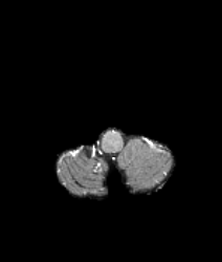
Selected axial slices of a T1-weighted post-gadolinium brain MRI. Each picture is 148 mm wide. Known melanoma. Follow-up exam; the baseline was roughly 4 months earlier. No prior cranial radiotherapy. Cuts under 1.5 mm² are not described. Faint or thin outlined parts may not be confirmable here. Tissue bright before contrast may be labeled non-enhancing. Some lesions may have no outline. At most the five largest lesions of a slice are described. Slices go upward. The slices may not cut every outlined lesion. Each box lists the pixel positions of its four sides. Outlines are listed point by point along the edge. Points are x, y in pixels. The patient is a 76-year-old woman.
Slice 1: Enhancing metastasis in the right cerebellar hemisphere, 8 × 5 mm in two parts, parts at outline (98, 163) (100, 163) (101, 166) (97, 168) (97, 173) (94, 173) (94, 170) (96, 169) (95, 167) (97, 166) (97, 164) and outline (100, 169) (102, 169) (101, 171) (99, 171).
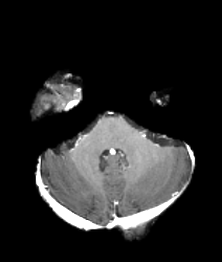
Slice 2: Enhancing nodule in the brainstem, 5 mm, box left=109, top=149, right=115, bottom=156.
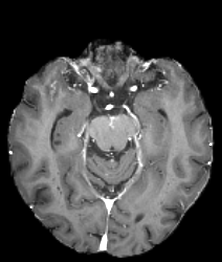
Slice 3: Lesion in the right temporal lobe, 14 × 4 mm in two parts, parts at outline (51, 90) (55, 90) (55, 95) (52, 98) (51, 101) (51, 95) (49, 94) (49, 91) and outline (55, 80) (57, 82) (55, 84) (55, 85) (54, 86) (51, 86) (51, 84) (53, 83); enhancing lesion in the posterior fossa, near the midline, 8 × 5 mm, outline (110, 117) (115, 117) (112, 121) (112, 124) (114, 129) (111, 129) (111, 127) (109, 126) (111, 121).
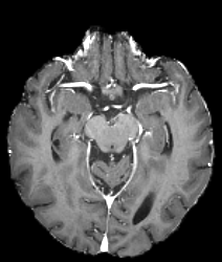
Slice 4: Lesion in the right temporal lobe, 6 × 2 mm, (46, 88); faint lesion in the right frontotemporal region, 3 mm, box left=55, top=62, right=57, bottom=66; metastatic lesion in the left temporal lobe, 13 × 5 mm in two parts, parts at outline (171, 91) (174, 91) (174, 95) (175, 96) (175, 103) (173, 101) (173, 96) (171, 94) and outline (175, 84) (180, 84) (180, 87) (178, 88) (178, 93) (177, 94) (175, 94) (175, 87) (176, 86).
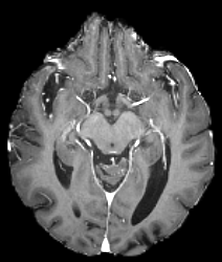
Slice 5: Plaque-like enhancing deposit over the right frontotemporal region, 9 mm from end to end in two parts, parts at outline (42, 102) (44, 102) (44, 106) (45, 107) (45, 111) (44, 109) (43, 108) (42, 108) and outline (44, 112) (47, 112) (47, 115) (44, 115); enhancing lesion in the right frontotemporal region, 5 mm, box left=44, top=66, right=51, bottom=70; lesion in the right frontotemporal region, 5 mm, box left=49, top=68, right=55, bottom=73; metastasis in the left frontotemporal region, 2 mm, box left=168, top=65, right=170, bottom=67.
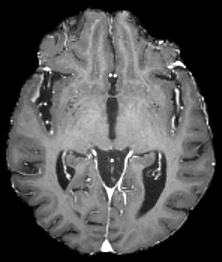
Slice 6: Plaque-like enhancing deposit over the right frontotemporal region, 30 mm from end to end in two parts, parts at outline (39, 84) (41, 84) (41, 87) (39, 88) (39, 97) (38, 97) (34, 102) (32, 102) (30, 100) (30, 98) (32, 97) (35, 93) (36, 91) (36, 87) (38, 87) (39, 86) and (42, 122); enhancing metastasis in the right frontotemporal region, 6 × 3 mm, outline (42, 73) (44, 73) (44, 81) (41, 82); metastasis in the left frontotemporal region, 6 × 3 mm, (173, 69).
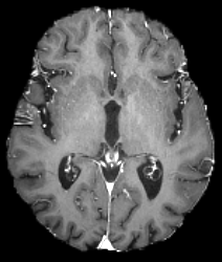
Slice 7: Lesion in the right temporal lobe, 3 mm, box left=12, top=154, right=16, bottom=157; metastatic lesion in the right frontotemporal region, 16 × 9 mm in two parts, parts at outline (15, 111) (24, 112) (25, 117) (17, 117) and outline (27, 104) (35, 105) (39, 109) (39, 114) (37, 114) (35, 117) (28, 117); sheet-like enhancing lesion over the right frontotemporal region, 11 mm from end to end in two parts, parts at outline (28, 87) (30, 87) (30, 93) (25, 94) (25, 91) (28, 90) and outline (30, 80) (34, 80) (35, 82) (29, 84); metastasis in the right frontal lobe, 5 mm, box left=94, top=6, right=101, bottom=11; metastatic lesion in the left temporal lobe, 15 × 5 mm in three parts, parts at (184, 95) and outline (185, 81) (191, 81) (191, 85) (185, 86) (184, 85) and outline (185, 87) (189, 88) (185, 91).
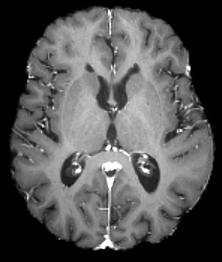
Slice 8: Faint lesion in the right temporal lobe, 12 × 5 mm in two parts, parts at box left=18, top=151, right=23, bottom=156 and box left=31, top=159, right=34, bottom=163.
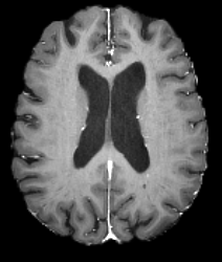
Slice 9: Enhancing nodule in the paramedian frontal region, 7 × 5 mm, outline (112, 45) (114, 45) (114, 47) (115, 48) (117, 48) (116, 49) (114, 51) (114, 54) (113, 55) (109, 55) (108, 54) (108, 51) (110, 51) (111, 50).
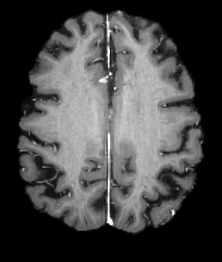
Slice 10: Enhancing metastasis in the paramedian frontal region, 6 × 5 mm, outline (102, 76) (107, 80) (107, 84) (102, 84) (98, 82).
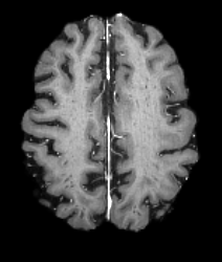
Slice 11: Metastasis in the left frontal lobe, 3 mm, box left=117, top=14, right=122, bottom=17.
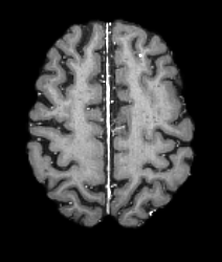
Slice 12: Metastasis in the left frontal lobe, 3 mm, box left=139, top=54, right=142, bottom=57.
Outlined metastases on these slices: 19. The largest by volume, 30 × 8 mm, is over the right frontotemporal region.